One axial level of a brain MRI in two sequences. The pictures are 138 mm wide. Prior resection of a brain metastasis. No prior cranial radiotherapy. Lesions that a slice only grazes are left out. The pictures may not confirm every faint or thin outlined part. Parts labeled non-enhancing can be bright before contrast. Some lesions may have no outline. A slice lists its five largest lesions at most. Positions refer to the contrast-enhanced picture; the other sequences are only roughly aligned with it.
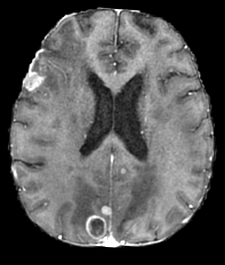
T1-weighted post-gadolinium image.
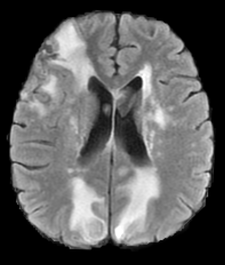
T2 FLAIR image.
Findings: There is a surgical cavity in the right frontal lobe, 19 × 15 mm on this slice. T2/FLAIR-bright signal of 31 × 20 mm, edema or treatment change, borders it. There is enhancing tissue at the cavity margin in the right frontal lobe, measuring 14 × 11 mm. Surrounding edema measures 19 × 14 mm on this slice. A ring-enhancing metastasis in the right parieto-occipital region measures 23 × 15 mm. It enhances as a rim around a non-enhancing center. T2/FLAIR-bright signal around it, in keeping with edema, spans 44 × 26 mm. There is an enhancing metastasis in the left cerebral hemisphere, measuring 4 mm. In the left parieto-occipital region there is a metastasis, 7 × 6 mm. Bright T2/FLAIR signal (edema or treatment change) of 51 × 24 mm surrounds it.
Impression: Multiple brain metastases.